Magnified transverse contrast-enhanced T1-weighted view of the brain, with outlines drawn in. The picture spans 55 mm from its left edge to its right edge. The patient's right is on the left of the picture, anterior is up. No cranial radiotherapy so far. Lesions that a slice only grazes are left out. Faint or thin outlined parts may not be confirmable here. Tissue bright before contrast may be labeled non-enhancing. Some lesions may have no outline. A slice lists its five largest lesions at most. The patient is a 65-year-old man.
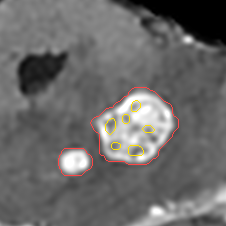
Red: tumor; yellow: non-enhancing core.
In the left medial cerebellum there is an enhancing metastasis, 8 × 7 mm. An enhancing metastasis in the left posterior fossa measures 21 × 19 mm. A small part of it does not enhance.